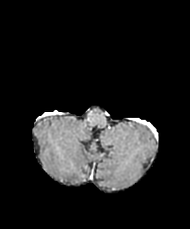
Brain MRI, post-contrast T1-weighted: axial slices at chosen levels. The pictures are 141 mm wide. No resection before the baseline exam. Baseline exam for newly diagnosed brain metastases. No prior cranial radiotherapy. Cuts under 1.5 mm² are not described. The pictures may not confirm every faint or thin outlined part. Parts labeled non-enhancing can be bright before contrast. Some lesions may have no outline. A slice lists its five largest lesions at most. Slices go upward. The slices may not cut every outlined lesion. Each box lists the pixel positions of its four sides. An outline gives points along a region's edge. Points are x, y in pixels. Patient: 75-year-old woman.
Slice 1: No lesion marked on this slice.
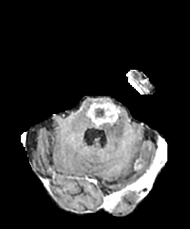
Slice 2: Metastasis in the brainstem, 25 × 20 mm; enhancing metastasis in the left cerebellar hemisphere, 11 × 7 mm.
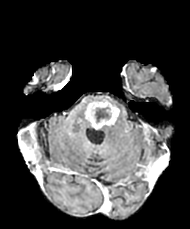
Slice 3: Enhancing mass in the brainstem, 27 × 22 mm.
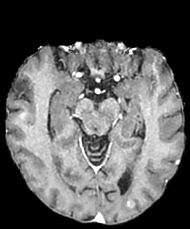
Slice 4: Enhancing nodule in the right temporal lobe, 6 × 5 mm; enhancing lesion in the left occipital lobe, 9 × 8 mm.
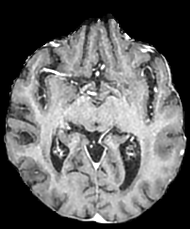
Slice 5: No metastasis is outlined at this level.
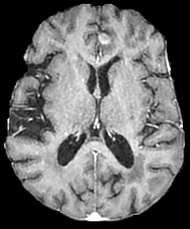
Slice 6: Enhancing lesion in the left frontal lobe, 10 × 9 mm.
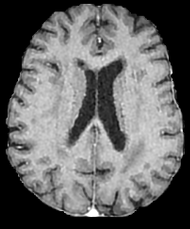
Slice 7: Metastasis in the left parieto-occipital region, 7 × 6 mm.
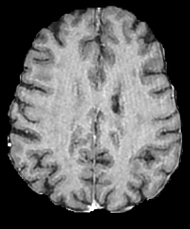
Slice 8: No lesion marked on this slice.
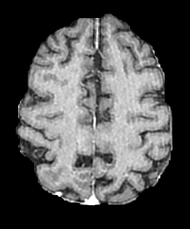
Slice 9: No metastasis is outlined at this level.
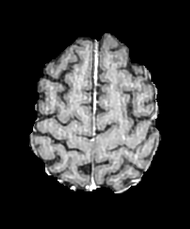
Slice 10: No metastasis recorded here.
Six metastases are outlined on this exam, with a total volume of 7.3 mL. The largest by volume lies in the brainstem and measures 27 × 22 mm. Supratentorial: four; infratentorial: two.